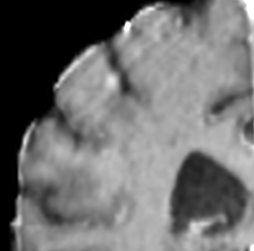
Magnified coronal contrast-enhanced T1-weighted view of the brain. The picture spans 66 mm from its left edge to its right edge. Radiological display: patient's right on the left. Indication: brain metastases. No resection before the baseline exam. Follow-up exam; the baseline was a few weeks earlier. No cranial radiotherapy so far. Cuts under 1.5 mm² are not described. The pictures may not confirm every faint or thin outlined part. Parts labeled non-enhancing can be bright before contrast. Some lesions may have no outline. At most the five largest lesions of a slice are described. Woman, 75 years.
In the right frontoparietal region there is an enhancing metastasis, 5 × 5 mm.